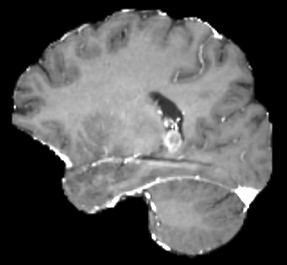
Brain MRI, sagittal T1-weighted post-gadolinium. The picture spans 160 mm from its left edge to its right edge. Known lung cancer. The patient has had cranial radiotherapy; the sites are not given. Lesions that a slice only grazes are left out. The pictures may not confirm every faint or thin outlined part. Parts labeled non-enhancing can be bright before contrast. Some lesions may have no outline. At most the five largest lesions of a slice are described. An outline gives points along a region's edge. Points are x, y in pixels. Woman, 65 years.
A metastatic lesion in the right cerebral hemisphere measures 14 × 11 mm. A small part of it does not enhance. In the picture: outline (173, 128) (177, 128) (179, 130) (182, 138) (182, 144) (180, 149) (173, 153) (169, 152) (168, 149) (164, 146) (163, 134).